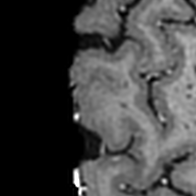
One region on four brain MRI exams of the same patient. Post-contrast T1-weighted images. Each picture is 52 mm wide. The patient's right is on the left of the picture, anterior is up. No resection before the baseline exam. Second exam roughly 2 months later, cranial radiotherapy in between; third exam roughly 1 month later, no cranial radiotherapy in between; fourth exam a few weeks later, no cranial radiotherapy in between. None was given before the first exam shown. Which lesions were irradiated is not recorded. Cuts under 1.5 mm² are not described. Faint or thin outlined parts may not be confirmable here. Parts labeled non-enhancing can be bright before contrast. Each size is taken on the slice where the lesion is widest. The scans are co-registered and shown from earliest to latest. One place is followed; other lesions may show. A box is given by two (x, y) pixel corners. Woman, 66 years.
First exam: no lesion outlined at this place.
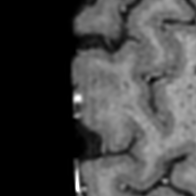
Second exam: 3 mm, 0.02 mL, box (73, 92)-(81, 102).
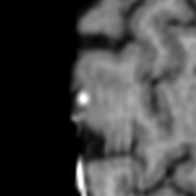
Third exam: 4 mm, 0.04 mL, box (76, 91)-(92, 108).
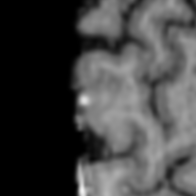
Fourth exam: 4 mm, 0.03 mL, box (76, 92)-(92, 105).
- The images follow a metastasis in the right frontal region.
- On the second exam, it is new, measuring 3 mm.
- On the third exam, it measures 4 mm against 3 mm before (volume 0.02 to 0.04 mL).
- On the fourth exam, it shows no clear change in size (4 mm, previously 4 mm).